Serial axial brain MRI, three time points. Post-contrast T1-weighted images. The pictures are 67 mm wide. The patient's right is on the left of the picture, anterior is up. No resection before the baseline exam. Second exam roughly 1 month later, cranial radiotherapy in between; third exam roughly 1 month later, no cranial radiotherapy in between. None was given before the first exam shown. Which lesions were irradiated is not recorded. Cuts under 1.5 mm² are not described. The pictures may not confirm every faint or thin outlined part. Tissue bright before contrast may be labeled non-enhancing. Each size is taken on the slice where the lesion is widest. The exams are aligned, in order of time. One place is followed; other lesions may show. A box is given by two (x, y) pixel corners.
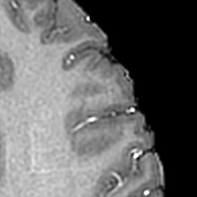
First exam: no lesion outlined at this place.
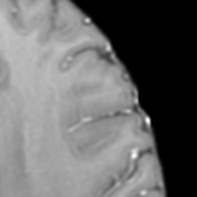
Second exam: no lesion outlined at this place.
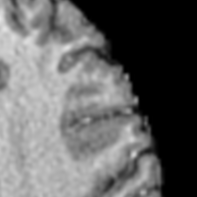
Third exam: 3 mm, 0.008 mL, box (128, 136)-(137, 143).
Findings: The images follow a lesion in the left frontal lobe. On the second exam, it has no outline yet. On the third exam, it was not there before and measures 3 mm.